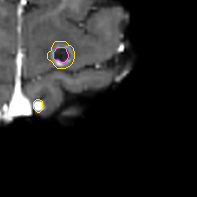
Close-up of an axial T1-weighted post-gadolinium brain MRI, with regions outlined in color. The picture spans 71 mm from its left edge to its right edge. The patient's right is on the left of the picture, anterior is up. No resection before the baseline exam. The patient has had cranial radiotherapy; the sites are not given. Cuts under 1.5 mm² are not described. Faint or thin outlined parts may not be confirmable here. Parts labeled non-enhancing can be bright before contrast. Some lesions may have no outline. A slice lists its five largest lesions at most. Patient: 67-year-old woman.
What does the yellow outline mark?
An enhancing metastasis, 4 mm, lies in the left parietal lobe. A faint lesion in the left frontoparietal region measures 10 × 10 mm.
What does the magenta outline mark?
The non-enhancing core, 6 × 5 mm.